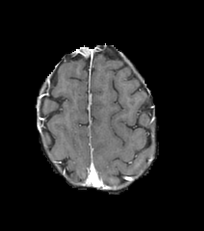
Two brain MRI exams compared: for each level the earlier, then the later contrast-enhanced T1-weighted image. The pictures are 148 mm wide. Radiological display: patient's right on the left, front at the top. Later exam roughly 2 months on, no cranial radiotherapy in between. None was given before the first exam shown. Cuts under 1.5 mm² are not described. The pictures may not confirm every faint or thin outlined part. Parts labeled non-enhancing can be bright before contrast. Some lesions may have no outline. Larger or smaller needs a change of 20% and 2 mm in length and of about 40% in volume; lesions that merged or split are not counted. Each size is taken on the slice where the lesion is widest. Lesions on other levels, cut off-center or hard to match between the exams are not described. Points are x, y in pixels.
Level 1, earlier: lesion over the paramedian frontal region, 28 mm, parts at (84, 51) and (97, 49).
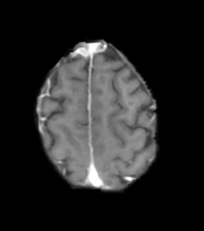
Level 1, later: the lesion over the paramedian frontal region measures 29 mm against 28 mm before (volume 1.0 to 1.4 mL), (84, 51).
Findings: Outlined metastases on the whole exam: one earlier, one now. Their volume is 1.4 mL, previously 1.0 mL.